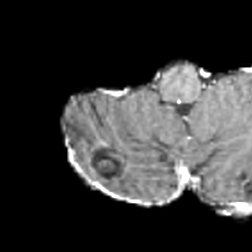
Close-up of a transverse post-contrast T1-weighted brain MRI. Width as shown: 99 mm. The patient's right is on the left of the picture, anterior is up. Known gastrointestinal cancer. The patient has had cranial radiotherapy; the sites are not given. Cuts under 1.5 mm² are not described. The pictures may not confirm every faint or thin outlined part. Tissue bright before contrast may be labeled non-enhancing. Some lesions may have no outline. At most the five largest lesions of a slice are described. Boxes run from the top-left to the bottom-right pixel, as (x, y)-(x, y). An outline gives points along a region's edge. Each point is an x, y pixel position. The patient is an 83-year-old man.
There is a surgical cavity in the right cerebellar hemisphere, 17 × 14 mm on this slice. Position: outline (97, 144) (114, 148) (114, 153) (126, 164) (124, 178) (117, 180) (115, 185) (98, 180) (89, 169) (90, 149). In the right cerebellar hemisphere there is enhancing tissue at the cavity margin, 5 mm. Location in the picture: box (98, 139)-(108, 148).